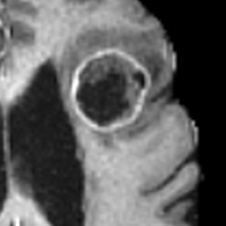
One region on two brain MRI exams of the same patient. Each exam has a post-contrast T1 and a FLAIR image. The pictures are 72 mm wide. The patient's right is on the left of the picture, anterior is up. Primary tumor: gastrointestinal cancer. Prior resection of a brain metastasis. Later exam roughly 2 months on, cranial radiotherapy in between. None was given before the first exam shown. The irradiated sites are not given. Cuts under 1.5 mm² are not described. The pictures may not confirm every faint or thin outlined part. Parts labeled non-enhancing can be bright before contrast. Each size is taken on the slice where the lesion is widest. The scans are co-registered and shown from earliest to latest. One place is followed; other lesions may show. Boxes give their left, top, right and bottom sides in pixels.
First exam: 28 × 26 mm, 8.8 mL, box left=69, top=47, right=151, bottom=133.
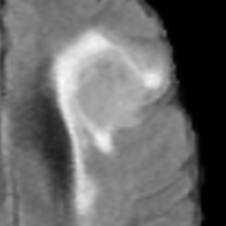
First exam, FLAIR: edema 40 × 36 mm at this level, 14 mL in all.
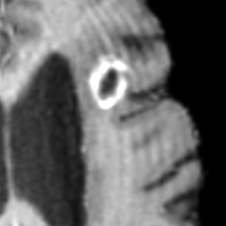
Second exam: 17 × 14 mm, 1.9 mL, box left=89, top=54, right=133, bottom=107.
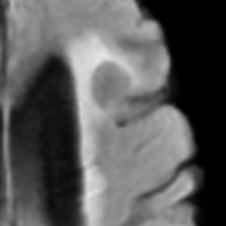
Second exam, FLAIR: edema 29 × 23 mm at this level, 7.1 mL in all.
- The images follow a lesion in the left frontal lobe.
- On the second exam, it has shrunk from 28 to 17 mm (volume 8.8 to 1.9 mL).
- Over the same time the edema decreased from 14 to 7.1 mL.